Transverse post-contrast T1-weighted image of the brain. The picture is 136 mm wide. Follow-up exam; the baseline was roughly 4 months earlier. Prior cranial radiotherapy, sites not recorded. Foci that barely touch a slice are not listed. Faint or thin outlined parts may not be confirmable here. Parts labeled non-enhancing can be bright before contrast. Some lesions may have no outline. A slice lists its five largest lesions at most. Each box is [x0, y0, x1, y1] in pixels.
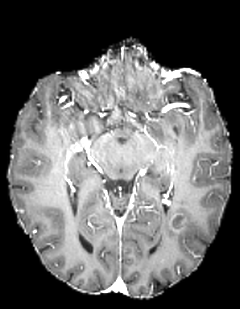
{"lesion 1": "enhancing metastasis in the right temporal lobe, 5 mm; box [18, 208, 25, 214]", "lesion 2": "faint lesion in the left cerebral hemisphere, 15 × 11 mm; box [169, 211, 189, 235]"}